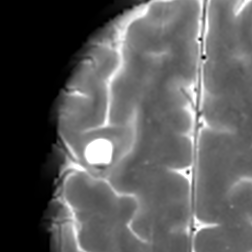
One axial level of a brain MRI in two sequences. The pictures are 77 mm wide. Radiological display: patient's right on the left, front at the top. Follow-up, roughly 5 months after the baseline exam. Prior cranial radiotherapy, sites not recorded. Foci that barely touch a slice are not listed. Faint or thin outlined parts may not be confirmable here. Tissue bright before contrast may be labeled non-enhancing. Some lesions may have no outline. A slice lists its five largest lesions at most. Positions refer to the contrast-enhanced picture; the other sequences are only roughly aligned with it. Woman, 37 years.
T2-weighted image.
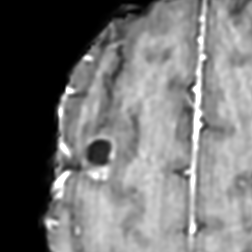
Post-contrast T1-weighted image.
Findings: A ring-enhancing lesion in the right frontal lobe measures 16 × 12 mm. It enhances as a rim around a non-enhancing center. T2/FLAIR-bright signal of 4 mm, in keeping with edema, is outlined beside it.
Impression: Ring-enhancing metastasis in the right frontal lobe.